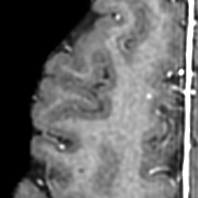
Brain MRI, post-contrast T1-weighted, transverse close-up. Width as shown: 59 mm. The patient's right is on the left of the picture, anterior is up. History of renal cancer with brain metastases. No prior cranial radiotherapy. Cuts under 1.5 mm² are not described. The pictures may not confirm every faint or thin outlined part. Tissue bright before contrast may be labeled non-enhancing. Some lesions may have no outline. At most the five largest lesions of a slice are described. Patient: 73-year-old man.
An enhancing lesion in the right frontal lobe measures 2 mm.